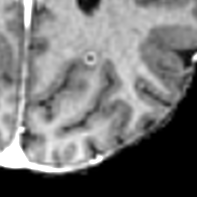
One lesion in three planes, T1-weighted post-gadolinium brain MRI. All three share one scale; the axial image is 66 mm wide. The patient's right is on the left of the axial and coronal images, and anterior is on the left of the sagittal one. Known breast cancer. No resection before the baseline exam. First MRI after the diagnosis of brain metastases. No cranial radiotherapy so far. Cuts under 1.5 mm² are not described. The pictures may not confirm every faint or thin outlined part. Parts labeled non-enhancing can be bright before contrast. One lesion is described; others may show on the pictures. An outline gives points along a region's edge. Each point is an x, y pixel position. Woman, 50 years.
Axial: 5 × 5 mm, faint, outline (86, 52) (95, 52) (96, 53) (96, 56) (98, 60) (94, 66) (90, 67) (86, 65) (85, 63) (85, 53).
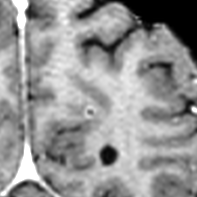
Coronal: 5 × 5 mm, faint, outline (88, 104) (93, 104) (99, 112) (92, 119) (85, 118) (85, 107).
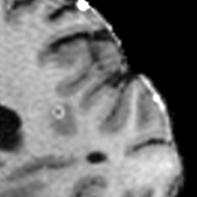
Sagittal: 5 × 5 mm, faint, outline (57, 105) (63, 106) (66, 110) (63, 119) (57, 119) (52, 114) (52, 109).
{"lesion": "enhancing nodule in the left parietal lobe", "size": "5 × 5 mm axial, 5 mm high, 0.06 mL"}